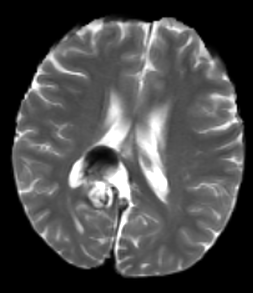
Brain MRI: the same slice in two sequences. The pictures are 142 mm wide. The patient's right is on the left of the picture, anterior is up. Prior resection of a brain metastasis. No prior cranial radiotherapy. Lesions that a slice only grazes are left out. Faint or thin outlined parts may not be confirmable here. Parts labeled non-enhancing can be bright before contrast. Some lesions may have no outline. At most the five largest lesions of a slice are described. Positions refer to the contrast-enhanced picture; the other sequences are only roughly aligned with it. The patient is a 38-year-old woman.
T2-weighted image.
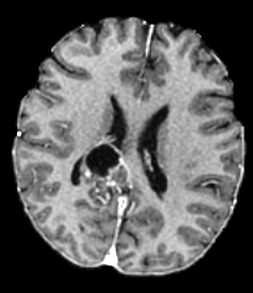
Contrast-enhanced T1-weighted image.
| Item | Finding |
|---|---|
| Cavity | in the right cerebral hemisphere, 33 × 26 mm, edema 12 × 9 mm |
| Lesion 1 | enhancing tissue at the cavity margin in the right cerebral hemisphere, 5 × 4 mm, within the edema around the cavity |
| Lesion 2 | enhancement along the surgical cavity in the right parieto-occipital region, 12 × 7 mm in two parts, touched by the same edema |
| Lesion 3 | enhancing tissue at the cavity margin in the right parietal lobe, 3 mm, within the edema around the cavity |
| Lesion 4 | enhancing tissue at the cavity margin near the midline, 11 × 3 mm |